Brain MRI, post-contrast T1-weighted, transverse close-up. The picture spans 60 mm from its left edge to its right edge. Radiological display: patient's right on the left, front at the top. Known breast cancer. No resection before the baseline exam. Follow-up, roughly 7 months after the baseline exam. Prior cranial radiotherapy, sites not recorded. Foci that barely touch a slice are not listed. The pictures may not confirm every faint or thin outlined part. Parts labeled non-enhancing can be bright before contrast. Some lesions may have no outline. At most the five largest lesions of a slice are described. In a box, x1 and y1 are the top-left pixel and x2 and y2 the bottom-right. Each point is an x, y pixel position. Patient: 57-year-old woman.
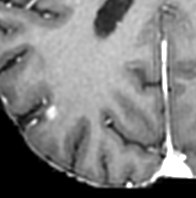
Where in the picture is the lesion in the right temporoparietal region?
Box x1=0 y1=11 x2=4 y2=18.
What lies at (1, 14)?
A metastasis, 2 mm in the part shown, lies in the right temporoparietal region.